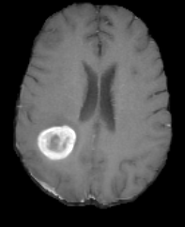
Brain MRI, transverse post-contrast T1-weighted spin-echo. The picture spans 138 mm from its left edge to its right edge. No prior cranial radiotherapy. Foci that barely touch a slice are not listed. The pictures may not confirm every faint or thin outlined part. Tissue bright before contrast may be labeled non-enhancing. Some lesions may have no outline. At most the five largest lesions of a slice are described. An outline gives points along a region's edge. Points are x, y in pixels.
- A lesion, 31 × 27 mm, lies in the right frontoparietal region. It has a part labeled non-enhancing. Location in the picture: outline 63,126 69,126 78,135 76,151 70,160 53,161 41,153 38,139 44,131.